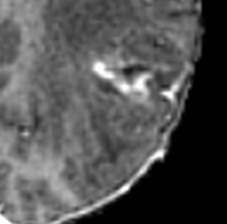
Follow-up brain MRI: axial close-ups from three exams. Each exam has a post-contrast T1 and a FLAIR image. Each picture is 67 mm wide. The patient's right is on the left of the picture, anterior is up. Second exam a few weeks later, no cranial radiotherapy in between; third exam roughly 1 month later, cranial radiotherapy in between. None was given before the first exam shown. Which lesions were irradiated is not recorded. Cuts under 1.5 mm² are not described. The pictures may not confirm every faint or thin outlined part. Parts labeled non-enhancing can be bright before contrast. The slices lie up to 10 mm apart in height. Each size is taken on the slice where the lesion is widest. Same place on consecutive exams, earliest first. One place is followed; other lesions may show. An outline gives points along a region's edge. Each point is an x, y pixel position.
First exam: 21 mm across, 1.3 mL in five parts, parts at outline (110, 54) (124, 59) (127, 56) (138, 58) (138, 64) (128, 64) (116, 71) (119, 78) (128, 80) (138, 71) (154, 72) (150, 80) (149, 104) (138, 104) (126, 99) (116, 91) (112, 81) (102, 80) (92, 70) (93, 61) and outline (176, 80) (179, 84) (178, 94) (174, 96) (172, 102) (167, 102) (162, 92) (165, 87) (169, 87) and outline (157, 63) (168, 63) (171, 65) (171, 70) (162, 71) (157, 69) (154, 67).
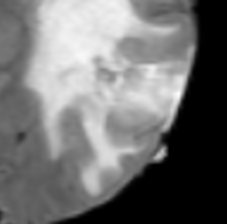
First exam, FLAIR: edema 60 × 50 mm at this level.
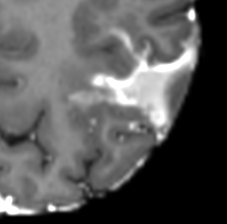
Second exam: 34 mm across, 1.7 mL, outline (111, 30) (127, 30) (133, 45) (139, 51) (143, 51) (149, 44) (146, 58) (150, 65) (175, 63) (178, 70) (172, 71) (168, 66) (164, 66) (155, 79) (152, 71) (142, 71) (121, 92) (115, 104) (107, 100) (94, 100) (91, 104) (79, 105) (70, 102) (69, 97) (73, 97) (80, 87) (99, 90) (101, 94) (108, 93) (107, 88) (92, 82) (93, 73) (113, 73) (122, 77) (137, 69) (137, 59).
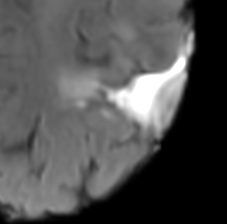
Second exam, FLAIR: edema 26 × 16 mm at this level.
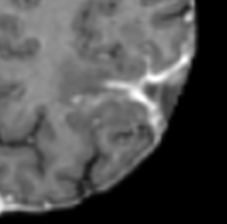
Third exam: 37 mm across, 2.4 mL, parts at outline (78, 94) (82, 94) (85, 98) (75, 102) (74, 99) and outline (106, 92) (108, 94) (107, 98) (103, 102) (99, 102) (96, 104) (92, 103) (94, 99) (97, 99) (101, 94) and outline (146, 54) (150, 57) (149, 68) (155, 73) (169, 68) (180, 56) (186, 56) (191, 63) (179, 63) (169, 76) (163, 80) (151, 80) (145, 87) (146, 99) (156, 102) (169, 122) (160, 133) (150, 128) (149, 113) (142, 104) (126, 100) (114, 88) (104, 86) (105, 80) (142, 78) (147, 73).
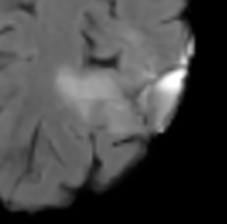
Third exam, FLAIR: edema 31 × 29 mm at this level.
Enhancement along the surgical cavity over the left parietal region is followed. On the second exam, it has a volume of 1.7 mL, previously 1.3 mL. On the third exam, it measures 37 mm, previously 34 mm (volume 1.7 to 2.4 mL).